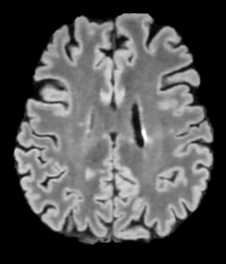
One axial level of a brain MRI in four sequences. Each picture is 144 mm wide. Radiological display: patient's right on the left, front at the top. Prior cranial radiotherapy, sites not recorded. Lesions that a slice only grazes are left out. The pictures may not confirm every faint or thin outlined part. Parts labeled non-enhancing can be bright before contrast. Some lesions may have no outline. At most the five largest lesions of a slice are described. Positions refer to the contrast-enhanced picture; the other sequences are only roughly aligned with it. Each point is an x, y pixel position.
T2 FLAIR image.
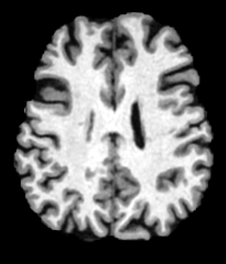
Unenhanced T1-weighted image.
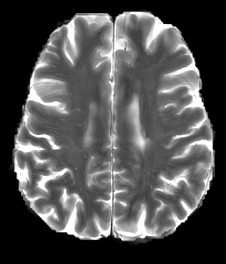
T2-weighted image.
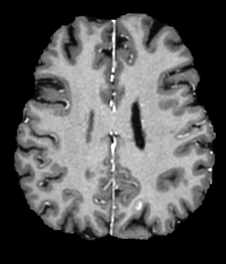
Contrast-enhanced T1-weighted image.
Findings: In the left parietal lobe there is a metastasis, 7 × 5 mm. Bright T2/FLAIR signal (edema or treatment change) of 9 × 4 mm is outlined beside it. In the picture: (139, 207).
Impression: Enhancing lesion in the left parietal lobe.